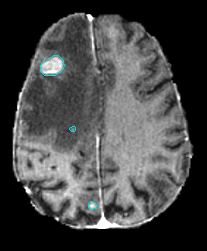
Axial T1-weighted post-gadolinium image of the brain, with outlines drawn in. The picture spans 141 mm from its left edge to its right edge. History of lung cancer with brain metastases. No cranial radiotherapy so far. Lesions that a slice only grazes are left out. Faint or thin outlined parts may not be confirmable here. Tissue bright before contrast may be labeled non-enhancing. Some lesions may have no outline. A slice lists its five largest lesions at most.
Cyan: tumor.
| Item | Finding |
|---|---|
| Lesions on this slice | 3 |
| Lesion 1 | enhancing mass in the right frontal lobe, 17 × 13 mm |
| Lesion 2 | enhancing metastasis in the right frontoparietal region, 4 mm |
| Lesion 3 | enhancing metastasis in the paramedian parieto-occipital region, 6 × 5 mm |